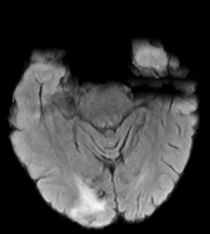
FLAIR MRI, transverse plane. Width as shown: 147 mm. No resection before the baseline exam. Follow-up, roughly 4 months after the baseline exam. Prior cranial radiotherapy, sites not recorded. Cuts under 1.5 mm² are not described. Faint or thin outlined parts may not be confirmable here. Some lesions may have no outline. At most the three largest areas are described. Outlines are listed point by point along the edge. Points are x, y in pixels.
- Bright signal of 39 × 28 mm, edema or treatment change, joins two lesions; the largest, 16 × 10 mm, lies in the right parieto-occipital region. Extent of the bright signal: outline 76,176 83,178 84,183 86,185 86,189 90,193 95,194 101,199 107,201 107,207 105,209 104,214 104,224 100,227 95,227 93,225 95,212 90,208 87,208 86,205 84,205 77,213 78,216 83,216 88,214 83,224 70,217 70,209 80,198 80,194 78,193 77,185 75,184.